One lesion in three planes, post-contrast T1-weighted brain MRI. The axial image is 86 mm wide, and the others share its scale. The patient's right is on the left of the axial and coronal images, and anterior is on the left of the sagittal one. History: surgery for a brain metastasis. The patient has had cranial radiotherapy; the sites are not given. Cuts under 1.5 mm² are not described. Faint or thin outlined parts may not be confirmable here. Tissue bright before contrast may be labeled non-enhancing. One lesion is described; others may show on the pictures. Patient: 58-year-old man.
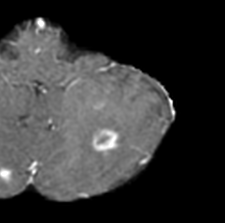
Axial: 12 × 11 mm.
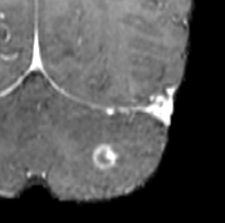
Coronal: 12 × 11 mm.
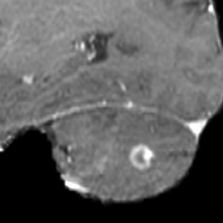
Sagittal: 12 × 11 mm.
The images show a metastasis in the left cerebellar hemisphere. It measures 12 × 11 mm in the axial plane and 11 mm in total height, with a volume of 0.59 mL. The non-enhancing core makes up 9% of its volume.